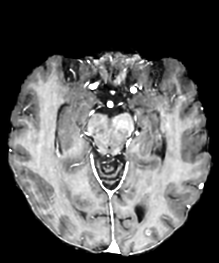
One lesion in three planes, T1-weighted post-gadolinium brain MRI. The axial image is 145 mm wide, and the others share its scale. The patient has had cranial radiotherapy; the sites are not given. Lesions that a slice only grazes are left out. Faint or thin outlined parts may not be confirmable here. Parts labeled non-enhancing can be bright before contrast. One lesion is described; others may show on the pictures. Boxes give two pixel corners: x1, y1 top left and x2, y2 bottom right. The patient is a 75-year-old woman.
Axial: 5 × 5 mm, faint, box x1=145 y1=229 x2=152 y2=236.
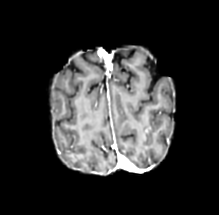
Coronal: 5 × 4 mm, faint, box x1=145 y1=127 x2=152 y2=133.
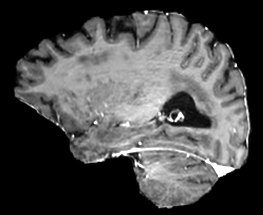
Sagittal: 6 × 4 mm, faint, box x1=229 y1=127 x2=237 y2=133.
Findings: The images show an enhancing nodule in the left occipital lobe. Overall size: 5 × 5 mm axially, 4 mm craniocaudally; volume 0.05 mL.